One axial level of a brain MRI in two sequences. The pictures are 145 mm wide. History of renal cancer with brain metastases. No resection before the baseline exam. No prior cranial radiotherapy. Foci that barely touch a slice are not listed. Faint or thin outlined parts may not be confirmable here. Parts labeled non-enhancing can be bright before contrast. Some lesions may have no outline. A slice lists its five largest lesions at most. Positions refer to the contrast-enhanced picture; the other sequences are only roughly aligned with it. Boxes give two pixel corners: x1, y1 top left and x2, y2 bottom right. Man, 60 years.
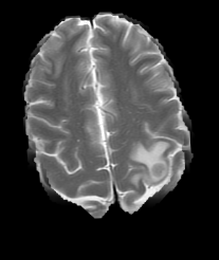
T2-weighted image.
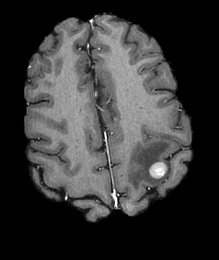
Contrast-enhanced T1-weighted image.
Findings: In the left frontoparietal region there is a metastasis, 13 × 12 mm. T2/FLAIR-bright signal around it, in keeping with edema, spans 37 × 30 mm. Location in the picture: box x1=149 y1=162 x2=168 y2=179.
Impression: Enhancing lesion in the left frontoparietal region.